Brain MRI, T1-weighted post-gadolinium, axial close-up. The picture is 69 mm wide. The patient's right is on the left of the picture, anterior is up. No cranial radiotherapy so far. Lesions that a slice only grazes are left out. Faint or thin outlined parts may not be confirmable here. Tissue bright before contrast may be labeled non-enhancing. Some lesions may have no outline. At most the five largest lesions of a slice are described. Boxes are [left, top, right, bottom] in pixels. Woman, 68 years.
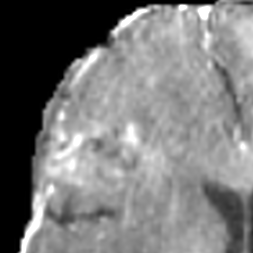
- A resection cavity of 23 × 17 mm lies in the right frontal lobe. Position: box [56, 115, 141, 182].
- Enhancing tissue at the cavity margin in the right cerebral hemisphere measures 32 × 13 mm in two parts. Position: parts at box [53, 130, 69, 156] and box [123, 123, 169, 175].